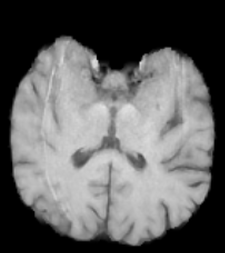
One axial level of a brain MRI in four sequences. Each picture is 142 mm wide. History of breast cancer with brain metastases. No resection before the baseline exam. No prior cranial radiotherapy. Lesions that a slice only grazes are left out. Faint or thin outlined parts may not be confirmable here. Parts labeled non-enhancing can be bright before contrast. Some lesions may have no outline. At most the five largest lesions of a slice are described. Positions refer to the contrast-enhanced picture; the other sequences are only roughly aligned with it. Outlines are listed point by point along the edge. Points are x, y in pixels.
Unenhanced T1-weighted image.
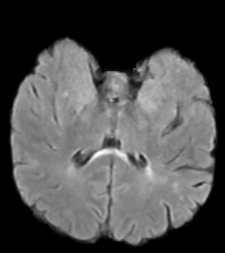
FLAIR image.
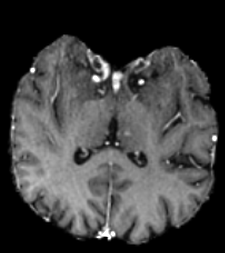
T1-weighted post-gadolinium image.
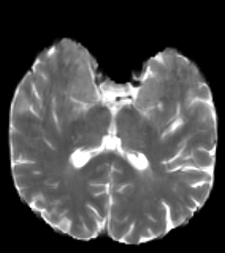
T2-weighted image.
{"lesion 1": "sheet-like enhancing lesion over the paramedian frontal region, 14 × 8 mm; outline 115,72 122,72 122,78 120,79 120,89 117,93 114,93 112,90 111,85 112,75", "lesion 2": "lesion in the left deep gray matter, 6 × 5 mm, faint; outline 126,129 131,131 131,138 122,136"}